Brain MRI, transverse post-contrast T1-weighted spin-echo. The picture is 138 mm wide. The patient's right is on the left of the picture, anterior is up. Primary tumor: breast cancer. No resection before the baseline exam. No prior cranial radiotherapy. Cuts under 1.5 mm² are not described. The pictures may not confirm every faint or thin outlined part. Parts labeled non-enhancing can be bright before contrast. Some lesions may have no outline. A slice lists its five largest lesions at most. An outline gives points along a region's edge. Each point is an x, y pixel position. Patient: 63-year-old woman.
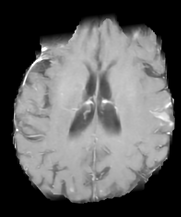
There is a metastasis in the left frontoparietal region, measuring 13 × 8 mm in two parts. Location in the picture: parts at outline (163, 113) (168, 115) (167, 121) (158, 118) (158, 114) and outline (166, 104) (168, 104) (168, 108) (165, 108).